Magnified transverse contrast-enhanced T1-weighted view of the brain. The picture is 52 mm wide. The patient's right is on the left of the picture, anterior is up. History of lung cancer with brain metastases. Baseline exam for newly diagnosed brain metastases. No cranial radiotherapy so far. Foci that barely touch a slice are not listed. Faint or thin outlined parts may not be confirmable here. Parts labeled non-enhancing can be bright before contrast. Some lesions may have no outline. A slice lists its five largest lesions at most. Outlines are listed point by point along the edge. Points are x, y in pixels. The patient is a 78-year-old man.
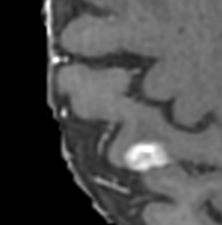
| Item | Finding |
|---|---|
| Lesion 1 | enhancing lesion in the right parietal lobe, 11 × 8 mm; outline (145, 138) (163, 143) (171, 162) (165, 167) (136, 174) (125, 166) (121, 153) |